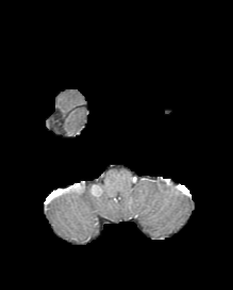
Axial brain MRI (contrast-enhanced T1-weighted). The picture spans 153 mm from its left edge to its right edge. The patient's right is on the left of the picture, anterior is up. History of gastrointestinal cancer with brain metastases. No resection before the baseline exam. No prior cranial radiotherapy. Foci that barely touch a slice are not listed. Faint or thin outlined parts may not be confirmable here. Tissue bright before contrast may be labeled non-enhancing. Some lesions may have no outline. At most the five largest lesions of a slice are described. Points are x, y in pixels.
In the right cerebellar hemisphere there is an enhancing lesion, 10 × 8 mm. Location in the picture: (96, 190).